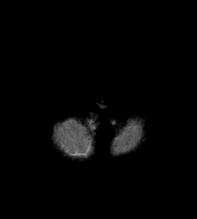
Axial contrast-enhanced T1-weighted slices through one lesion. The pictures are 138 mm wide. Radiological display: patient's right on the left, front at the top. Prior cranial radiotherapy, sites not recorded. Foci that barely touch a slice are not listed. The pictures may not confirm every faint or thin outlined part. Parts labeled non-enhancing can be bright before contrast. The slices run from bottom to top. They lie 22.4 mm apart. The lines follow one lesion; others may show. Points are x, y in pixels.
Slice 1: the lesion has no outline here.
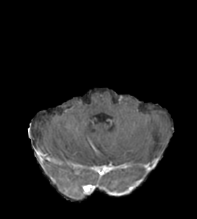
Slice 2: 38 mm from end to end in three parts, parts at (101, 189) and (114, 193) and (150, 169).
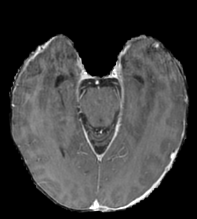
Slice 3: 79 mm long and up to 4 mm thick, (170, 165).
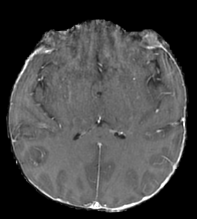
Slice 4: 119 mm from end to end in two parts, parts at (116, 209) and (171, 57).
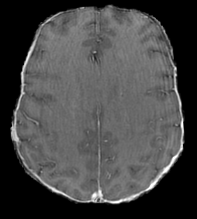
Slice 5: 112 mm long and up to 4 mm thick, (165, 170).
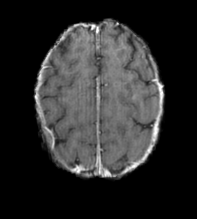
Slice 6: 88 mm long and up to 4 mm thick, (154, 131).
{"lesion": "plaque-like enhancing deposit over the left cerebral hemisphere", "size": "119 mm in the axial plane and 113 mm in height, 27 mL"}